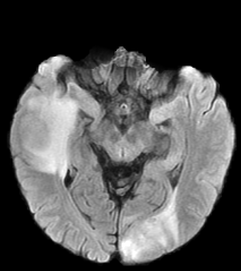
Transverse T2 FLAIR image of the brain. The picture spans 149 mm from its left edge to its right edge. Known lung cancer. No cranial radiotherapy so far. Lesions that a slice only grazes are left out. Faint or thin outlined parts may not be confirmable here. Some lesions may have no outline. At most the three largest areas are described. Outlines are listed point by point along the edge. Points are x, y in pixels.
- A lesion of 22 × 18 mm in the right temporal lobe has surrounding bright signal, in keeping with edema, over 54 × 40 mm. Extent of the bright signal: outline 56,91 61,97 72,98 78,103 76,128 70,137 68,147 69,166 64,178 57,173 50,174 37,169 24,146 25,138 36,147 44,146 50,140 50,124 43,116 28,113 27,101 33,96 50,95.
- Edema of 53 × 29 mm surrounds a 27 × 21 mm lesion in the left parieto-occipital region. Extent of the bright signal: outline 176,191 179,242 174,243 173,241 167,248 163,248 151,254 148,254 143,259 138,259 134,262 123,259 120,250 120,242 128,231 128,236 131,244 138,249 153,250 161,244 166,235 168,226 166,219 163,215 158,213 166,205 170,194.
- A further patch of bright signal, 11 × 7 mm, borders the same lesion. Extent of the bright signal: outline 136,214 138,215 138,222 123,225 124,217.